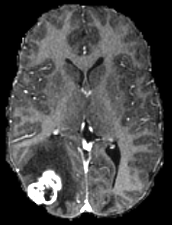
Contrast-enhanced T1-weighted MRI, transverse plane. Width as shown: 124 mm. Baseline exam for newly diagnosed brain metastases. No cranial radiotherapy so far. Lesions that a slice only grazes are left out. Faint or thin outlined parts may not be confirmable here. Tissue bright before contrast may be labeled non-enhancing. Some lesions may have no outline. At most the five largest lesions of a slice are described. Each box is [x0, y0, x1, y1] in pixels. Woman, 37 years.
- There is a metastasis in the right cerebral hemisphere, measuring 27 × 22 mm. A non-enhancing core lies within it. Location in the picture: box [26, 170, 62, 204].